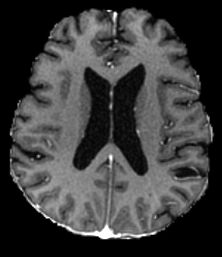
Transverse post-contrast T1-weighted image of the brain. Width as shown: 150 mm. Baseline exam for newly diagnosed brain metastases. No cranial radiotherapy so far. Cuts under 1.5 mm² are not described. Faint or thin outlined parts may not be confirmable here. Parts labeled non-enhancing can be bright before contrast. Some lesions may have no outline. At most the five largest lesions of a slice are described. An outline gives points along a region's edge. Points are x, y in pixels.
Findings: Two lesions are outlined on this slice. A plaque-like enhancing deposit, 35 mm from end to end in two parts, lies over the right frontoparietal region. Position: parts at outline (43, 214) (46, 214) (48, 218) (45, 218) and outline (53, 221) (63, 221) (67, 227) (80, 232) (90, 233) (90, 236) (76, 235). A thin, surface-based enhancing metastasis, 14 mm long and up to 4 mm thick, lies over the left parieto-occipital region. Position: outline (122, 233) (135, 233) (137, 235) (142, 236) (141, 238) (122, 239) (121, 238).
Impression: Multiple brain metastases.